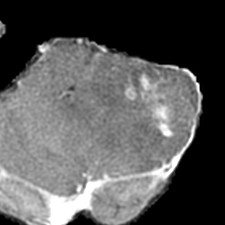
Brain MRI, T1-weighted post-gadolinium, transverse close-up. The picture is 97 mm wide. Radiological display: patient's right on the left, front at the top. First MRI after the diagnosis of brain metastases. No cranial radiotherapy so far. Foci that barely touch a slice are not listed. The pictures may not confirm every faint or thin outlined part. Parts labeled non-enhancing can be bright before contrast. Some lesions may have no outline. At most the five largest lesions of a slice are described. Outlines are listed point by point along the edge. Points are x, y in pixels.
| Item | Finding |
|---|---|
| Cavity | in the left cerebellar hemisphere, 36 × 19 mm; outline 142,71 148,72 150,80 159,78 162,81 165,89 163,95 169,102 173,102 182,119 179,126 181,138 172,143 167,151 157,149 159,140 152,138 146,125 137,122 139,108 136,100 143,85 |
| Lesion 1 | enhancement along the surgical cavity in the left cerebellar hemisphere, 11 × 6 mm in two parts; parts at outline 129,87 134,88 136,99 131,100 125,96 125,91 and outline 139,77 141,77 141,82 138,81 |